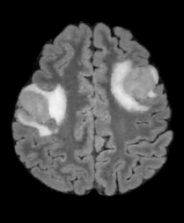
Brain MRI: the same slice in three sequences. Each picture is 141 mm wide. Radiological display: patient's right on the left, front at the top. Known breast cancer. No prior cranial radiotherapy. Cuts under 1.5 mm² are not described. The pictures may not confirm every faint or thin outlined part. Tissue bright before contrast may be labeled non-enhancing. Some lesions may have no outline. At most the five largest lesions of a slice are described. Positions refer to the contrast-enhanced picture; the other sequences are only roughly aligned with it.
FLAIR image.
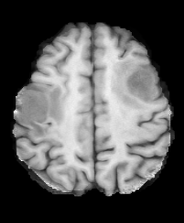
Unenhanced T1-weighted image.
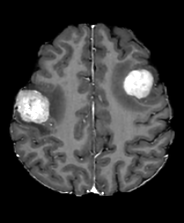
Contrast-enhanced T1-weighted image.
Two metastases lie at this level. In the right frontoparietal region there is an enhancing lesion, 31 × 26 mm. Edema of 39 × 26 mm is outlined next to it on this slice. An enhancing metastasis in the left frontal lobe measures 26 × 24 mm. Bright T2/FLAIR signal (edema) of 44 × 38 mm surrounds it.